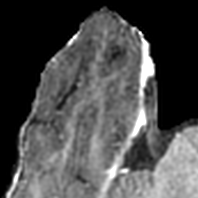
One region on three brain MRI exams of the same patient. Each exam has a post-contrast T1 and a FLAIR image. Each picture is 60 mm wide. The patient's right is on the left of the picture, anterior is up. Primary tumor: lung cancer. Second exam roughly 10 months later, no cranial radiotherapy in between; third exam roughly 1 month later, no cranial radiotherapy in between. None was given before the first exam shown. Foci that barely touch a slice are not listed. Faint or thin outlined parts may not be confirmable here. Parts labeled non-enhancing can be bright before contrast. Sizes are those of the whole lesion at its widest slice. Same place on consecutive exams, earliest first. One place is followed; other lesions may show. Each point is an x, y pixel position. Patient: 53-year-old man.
First exam: no lesion outlined at this place.
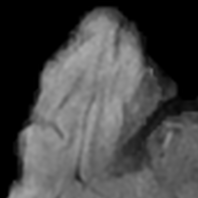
First exam, FLAIR image.
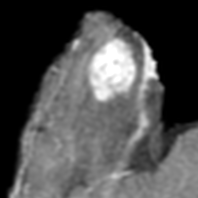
Second exam: 22 × 16 mm, 3.0 mL in two parts, (112, 73).
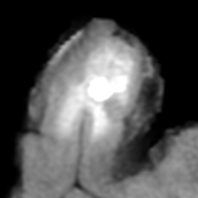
Second exam, FLAIR: edema 34 × 22 mm at this level, 7.2 mL in all.
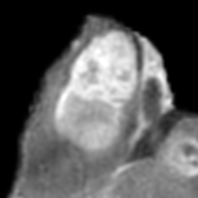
Third exam: 41 × 24 mm, 15 mL, (104, 77).
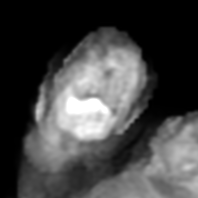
Third exam, FLAIR: edema 10 × 6 mm at this level, 12 mL in all.
{"lesion": "lesion in the right temporal lobe", "second exam": "was not there before and measures 22 mm", "third exam": "has a volume of 15 mL, previously 3.0 mL"}